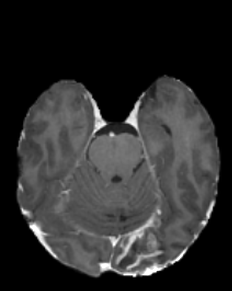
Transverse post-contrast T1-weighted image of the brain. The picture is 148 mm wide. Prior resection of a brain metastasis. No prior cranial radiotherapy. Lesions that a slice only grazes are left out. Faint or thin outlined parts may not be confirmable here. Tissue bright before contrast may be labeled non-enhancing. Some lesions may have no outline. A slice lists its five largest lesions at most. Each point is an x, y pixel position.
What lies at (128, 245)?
Enhancement along the surgical cavity near the tentorium on the left measures 33 × 7 mm in three parts.